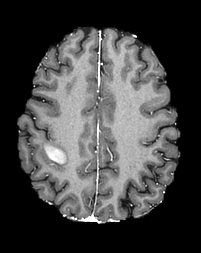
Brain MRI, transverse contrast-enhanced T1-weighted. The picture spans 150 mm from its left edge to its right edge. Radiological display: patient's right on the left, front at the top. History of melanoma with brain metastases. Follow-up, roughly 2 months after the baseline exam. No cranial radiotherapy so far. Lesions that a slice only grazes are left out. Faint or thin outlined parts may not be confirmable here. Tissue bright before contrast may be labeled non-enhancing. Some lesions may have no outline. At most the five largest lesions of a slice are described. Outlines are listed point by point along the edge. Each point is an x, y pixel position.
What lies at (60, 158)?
In the right frontoparietal region there is a lesion, 25 × 12 mm. It has a part labeled non-enhancing.
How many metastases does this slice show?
One: 25 × 12 mm in the right frontoparietal region.
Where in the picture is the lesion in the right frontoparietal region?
Outline 42,143 46,144 49,143 59,150 65,152 69,157 69,162 65,166 58,167 50,161 46,156 44,149 41,147.